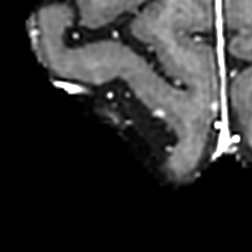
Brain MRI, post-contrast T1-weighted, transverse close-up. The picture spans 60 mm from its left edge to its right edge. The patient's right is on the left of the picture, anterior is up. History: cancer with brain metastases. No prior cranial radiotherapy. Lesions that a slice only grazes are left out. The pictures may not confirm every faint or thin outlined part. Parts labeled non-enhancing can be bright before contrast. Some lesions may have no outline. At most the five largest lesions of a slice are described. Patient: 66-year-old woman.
An enhancing lesion, 3 mm, lies in the right frontoparietal region. In the paramedian frontoparietal region there is an enhancing nodule, 4 mm.